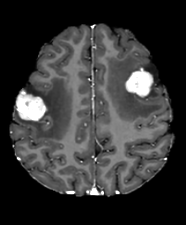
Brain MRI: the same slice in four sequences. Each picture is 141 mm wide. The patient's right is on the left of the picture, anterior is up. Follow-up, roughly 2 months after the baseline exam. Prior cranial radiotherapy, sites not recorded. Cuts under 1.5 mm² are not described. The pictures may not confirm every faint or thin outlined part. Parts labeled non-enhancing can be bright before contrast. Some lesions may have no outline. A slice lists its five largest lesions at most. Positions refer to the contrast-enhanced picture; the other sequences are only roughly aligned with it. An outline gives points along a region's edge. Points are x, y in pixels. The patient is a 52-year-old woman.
Contrast-enhanced T1-weighted image.
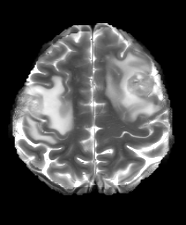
T2-weighted image.
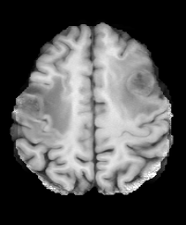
Unenhanced T1-weighted image.
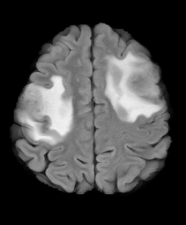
T2 FLAIR image.
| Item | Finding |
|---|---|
| Lesions on this slice | 2 |
| Lesion 1 | enhancing lesion in the right frontoparietal region, 27 × 23 mm, small non-enhancing parts, edema 53 × 44 mm; outline 20,90 42,97 46,113 41,120 25,121 19,117 16,100 |
| Lesion 2 | enhancing mass in the left frontal lobe, 24 × 22 mm, edema 57 × 46 mm; outline 140,68 150,72 154,77 154,83 151,87 150,94 146,97 139,97 131,94 126,91 125,87 125,82 130,77 131,73 |